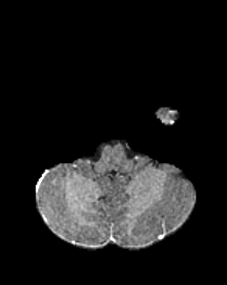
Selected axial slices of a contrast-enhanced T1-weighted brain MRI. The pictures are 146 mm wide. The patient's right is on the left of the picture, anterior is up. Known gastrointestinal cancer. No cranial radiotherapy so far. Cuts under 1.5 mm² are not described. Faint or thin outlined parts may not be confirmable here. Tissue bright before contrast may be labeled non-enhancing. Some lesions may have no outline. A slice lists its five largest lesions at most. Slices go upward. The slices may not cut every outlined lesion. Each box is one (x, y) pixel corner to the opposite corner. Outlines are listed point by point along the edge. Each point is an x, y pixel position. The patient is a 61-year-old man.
Slice 1: No lesion marked on this slice.
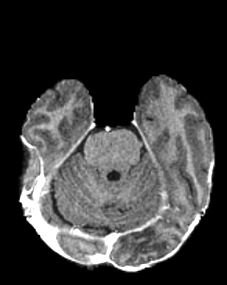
Slice 2: No lesion marked on this slice.
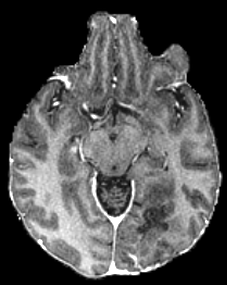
Slice 3: Surgical cavity near the tentorium on the left, 34 × 21 mm; largest parts at outline 130,252 134,253 137,259 140,261 140,265 136,268 127,257 127,254 and outline 167,203 174,203 176,211 163,219 168,227 165,235 157,238 153,235 141,236 130,234 129,225 139,224 141,215 145,209 149,206 163,206 and outline 139,242 144,242 152,250 152,257 149,260 144,260 138,253 137,243.
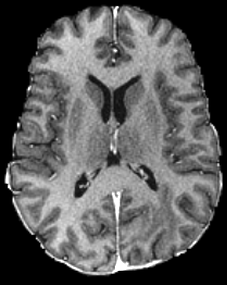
Slice 4: No metastasis is outlined at this level.
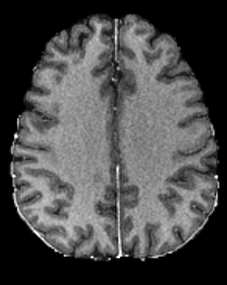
Slice 5: No lesion marked on this slice.
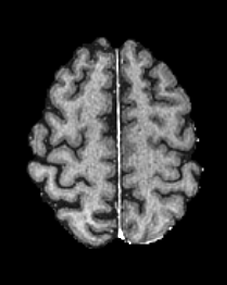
Slice 6: No metastasis is outlined at this level.
The exam has no outlined metastasis. Surgical cavity near the tentorium on the left, 48 × 30 mm, with no outlined tumor touching it.